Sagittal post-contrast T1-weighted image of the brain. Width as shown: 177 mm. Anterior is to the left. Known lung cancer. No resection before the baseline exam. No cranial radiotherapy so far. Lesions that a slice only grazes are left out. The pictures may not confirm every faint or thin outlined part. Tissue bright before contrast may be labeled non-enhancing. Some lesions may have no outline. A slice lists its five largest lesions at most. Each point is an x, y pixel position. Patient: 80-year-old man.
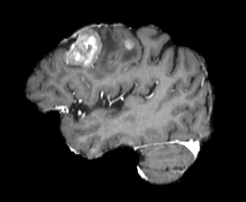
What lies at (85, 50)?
There is an enhancing lesion in the left frontal lobe, measuring 50 × 28 mm in two parts. It is partly non-enhancing.
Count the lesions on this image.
Two: 50 × 28 mm in two parts in the left frontal lobe and 9 × 8 mm in the left frontoparietal region.